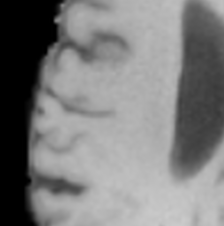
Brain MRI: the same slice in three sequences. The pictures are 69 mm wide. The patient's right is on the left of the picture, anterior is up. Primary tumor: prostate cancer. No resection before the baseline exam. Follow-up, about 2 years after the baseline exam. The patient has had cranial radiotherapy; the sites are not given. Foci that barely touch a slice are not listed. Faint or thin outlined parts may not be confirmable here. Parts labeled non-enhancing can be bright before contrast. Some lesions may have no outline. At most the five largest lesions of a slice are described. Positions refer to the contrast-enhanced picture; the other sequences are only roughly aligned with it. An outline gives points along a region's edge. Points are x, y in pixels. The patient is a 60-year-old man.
Unenhanced T1-weighted image.
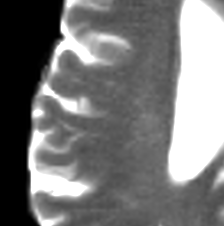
T2-weighted image.
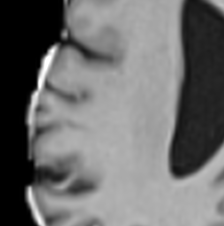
Post-contrast T1-weighted image.
A thin, surface-based enhancing metastasis over the right cerebral hemisphere measures 12 mm long and up to 4 mm thick in the part shown. In the picture: outline (30, 190) (41, 210) (45, 212) (49, 225) (38, 225) (33, 221) (29, 198) (26, 195). A plaque-like enhancing deposit, 37 mm long and up to 4 mm thick, lies over the right frontoparietal region. Position: outline (56, 43) (61, 44) (61, 49) (57, 51) (52, 78) (47, 83) (45, 101) (41, 104) (38, 114) (38, 124) (36, 126) (38, 128) (38, 142) (34, 145) (34, 157) (30, 159) (29, 105) (31, 96) (38, 88) (40, 60) (46, 56) (47, 51).